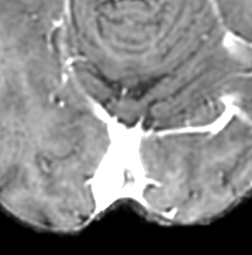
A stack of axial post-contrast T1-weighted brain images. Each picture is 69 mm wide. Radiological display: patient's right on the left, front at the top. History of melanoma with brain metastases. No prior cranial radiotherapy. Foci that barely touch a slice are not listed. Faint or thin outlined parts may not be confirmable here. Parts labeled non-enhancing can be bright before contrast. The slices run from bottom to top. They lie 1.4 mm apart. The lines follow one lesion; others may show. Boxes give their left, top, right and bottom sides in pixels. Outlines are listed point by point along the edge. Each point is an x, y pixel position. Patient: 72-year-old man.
Slice 1: the lesion has no outline here.
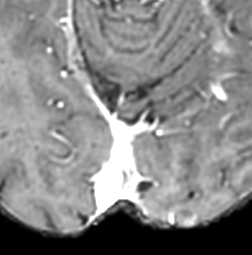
Slice 2: 4 mm, faint, box left=169, top=205, right=180, bottom=215.
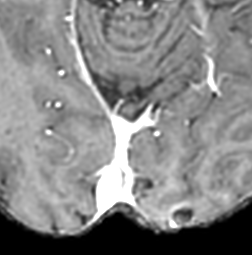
Slice 3: 5 × 2 mm, box left=171, top=203, right=189, bottom=212.
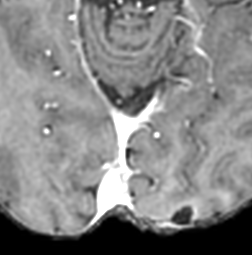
Slice 4: 8 × 5 mm, faint, outline (186, 199) (196, 204) (198, 220) (192, 219) (194, 212) (188, 208) (185, 208) (175, 215) (169, 214) (173, 204) (182, 204).
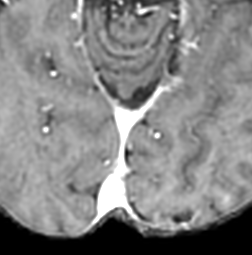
Slice 5: 5 × 2 mm, outline (197, 209) (201, 210) (202, 214) (199, 215) (194, 220) (194, 224) (193, 225) (188, 225) (188, 222) (192, 217) (194, 211).
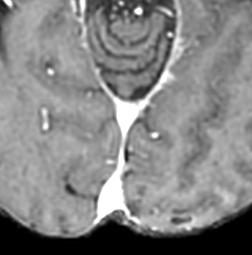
Slice 6: 5 mm, box left=180, top=217, right=194, bottom=229.
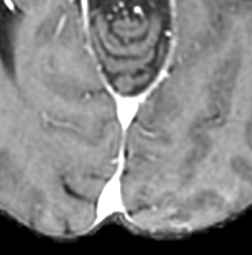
Slice 7: 5 × 2 mm, box left=173, top=222, right=192, bottom=232.
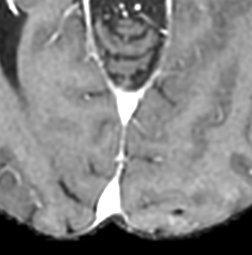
Slice 8: 3 mm, box left=168, top=215, right=175, bottom=224.
Findings: The images show an enhancing nodule in the left occipital lobe. Overall size: 8 × 5 mm axially, 9 mm craniocaudally; volume 0.08 mL.